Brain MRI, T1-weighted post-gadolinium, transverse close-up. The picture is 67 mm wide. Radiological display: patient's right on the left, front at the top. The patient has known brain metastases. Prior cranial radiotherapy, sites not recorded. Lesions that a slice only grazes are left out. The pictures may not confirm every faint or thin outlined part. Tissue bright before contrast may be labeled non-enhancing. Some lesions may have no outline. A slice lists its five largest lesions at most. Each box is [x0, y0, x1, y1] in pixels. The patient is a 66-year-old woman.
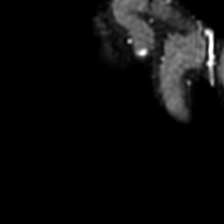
- In the right frontal region there is a metastasis, 4 mm. Location in the picture: box [137, 48, 148, 58].